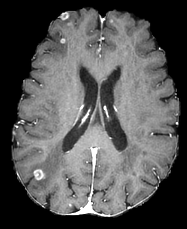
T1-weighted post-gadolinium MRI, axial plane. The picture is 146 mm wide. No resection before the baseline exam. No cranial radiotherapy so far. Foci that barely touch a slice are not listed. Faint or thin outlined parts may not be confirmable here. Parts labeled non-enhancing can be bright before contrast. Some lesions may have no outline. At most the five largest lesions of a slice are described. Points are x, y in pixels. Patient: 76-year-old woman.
This slice shows six metastases. In the right temporoparietal region there is an enhancing lesion, 11 × 10 mm. A non-enhancing core lies within it. Position: (39, 174). An enhancing nodule in the right frontal region measures 8 × 7 mm. Location in the picture: (64, 16). An enhancing metastasis in the right frontal lobe measures 5 × 4 mm. Location in the picture: (63, 40). There is an enhancing metastasis in the right parieto-occipital region, measuring 4 mm. In the picture: (69, 204). An enhancing lesion in the left frontal lobe measures 3 mm. Position: (111, 21).